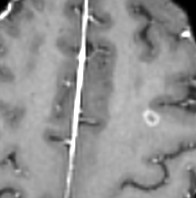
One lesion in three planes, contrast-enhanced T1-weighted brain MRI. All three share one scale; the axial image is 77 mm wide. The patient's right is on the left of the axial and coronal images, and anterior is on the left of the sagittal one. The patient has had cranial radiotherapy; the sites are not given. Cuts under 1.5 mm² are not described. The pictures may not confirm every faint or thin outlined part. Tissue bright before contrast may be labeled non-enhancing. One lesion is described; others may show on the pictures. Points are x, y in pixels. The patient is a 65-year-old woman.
Axial: 8 × 7 mm, faint, (149, 117).
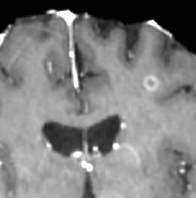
Coronal: 8 × 7 mm, (150, 81).
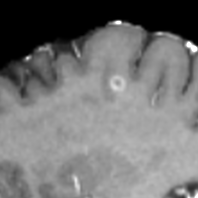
Sagittal: 8 × 7 mm, (117, 81).
- The images show a metastasis in the left frontal lobe.
- Overall size: 8 × 7 mm axially, 8 mm craniocaudally; volume 0.18 mL.
- About 5% of the lesion does not enhance.